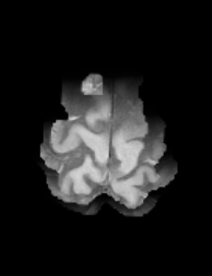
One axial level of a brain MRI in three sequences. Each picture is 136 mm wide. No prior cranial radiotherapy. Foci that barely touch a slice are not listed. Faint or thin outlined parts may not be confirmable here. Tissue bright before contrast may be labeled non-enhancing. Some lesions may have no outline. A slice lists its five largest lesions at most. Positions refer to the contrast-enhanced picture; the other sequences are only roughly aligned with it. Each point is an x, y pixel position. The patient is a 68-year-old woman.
Unenhanced T1-weighted image.
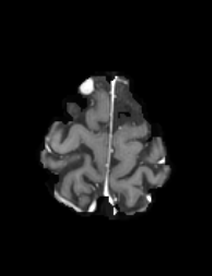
Post-contrast T1-weighted image.
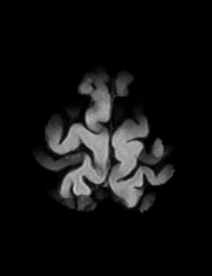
T2 FLAIR image.
Two lesions are outlined on this slice. Over the right parietal region there is a plaque-like enhancing deposit, 21 mm long and up to 5 mm thick. In the picture: (58, 196). A metastatic lesion, 13 × 10 mm, lies in the right frontal region. Location in the picture: (87, 87).